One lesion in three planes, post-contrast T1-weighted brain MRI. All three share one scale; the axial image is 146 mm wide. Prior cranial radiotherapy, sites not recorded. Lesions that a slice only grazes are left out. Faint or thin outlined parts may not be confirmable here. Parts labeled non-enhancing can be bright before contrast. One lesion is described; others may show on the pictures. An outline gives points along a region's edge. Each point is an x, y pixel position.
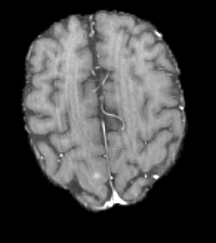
Axial: 7 × 5 mm, faint, outline 93,173 98,173 100,174 101,175 101,179 99,180 95,180 93,179 93,178 91,177 91,174.
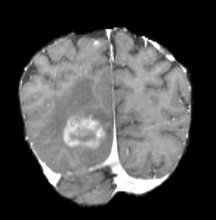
Coronal: 7 × 6 mm, outline 95,39 98,39 101,42 101,45 98,47 91,45.
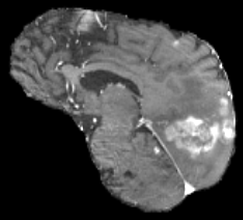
Sagittal: 6 × 5 mm, outline 175,39 179,39 180,46 177,47 172,46 172,42.
- The images show an enhancing nodule in the right frontoparietal region.
- It measures 7 × 5 mm in the axial plane and 5 mm in total height, with a volume of 0.07 mL.